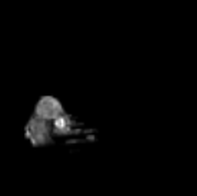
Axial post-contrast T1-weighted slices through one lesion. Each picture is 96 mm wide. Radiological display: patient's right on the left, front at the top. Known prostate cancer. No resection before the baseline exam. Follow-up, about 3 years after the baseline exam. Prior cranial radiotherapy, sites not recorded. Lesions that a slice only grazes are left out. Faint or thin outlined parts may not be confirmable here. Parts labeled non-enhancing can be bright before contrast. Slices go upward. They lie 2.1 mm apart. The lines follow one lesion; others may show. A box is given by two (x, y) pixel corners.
Slice 1: 5 × 5 mm, box (56, 119)-(66, 129).
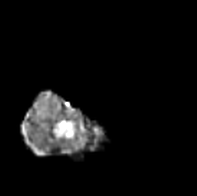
Slice 2: 12 × 10 mm, box (53, 120)-(76, 139).
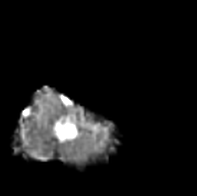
Slice 3: 14 × 13 mm, box (53, 116)-(77, 143).
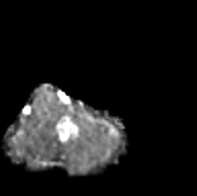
Slice 4: 14 × 12 mm, box (56, 114)-(80, 143).
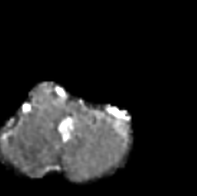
Slice 5: 14 × 10 mm, box (57, 116)-(76, 143).
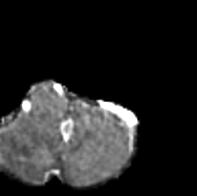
Slice 6: 12 × 8 mm, box (58, 119)-(73, 143).
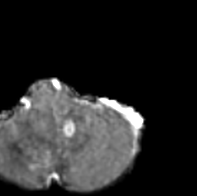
Slice 7: 11 × 8 mm, box (61, 119)-(76, 140).
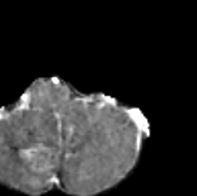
Slice 8: 7 × 3 mm, faint, box (67, 123)-(73, 138).
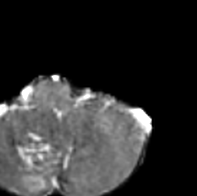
Slice 9: the lesion has no outline here.
Findings: The images show a metastasis in the left cerebellar hemisphere. Overall size: 14 × 13 mm axially, 18 mm craniocaudally; volume 1.1 mL.